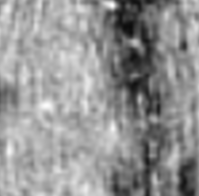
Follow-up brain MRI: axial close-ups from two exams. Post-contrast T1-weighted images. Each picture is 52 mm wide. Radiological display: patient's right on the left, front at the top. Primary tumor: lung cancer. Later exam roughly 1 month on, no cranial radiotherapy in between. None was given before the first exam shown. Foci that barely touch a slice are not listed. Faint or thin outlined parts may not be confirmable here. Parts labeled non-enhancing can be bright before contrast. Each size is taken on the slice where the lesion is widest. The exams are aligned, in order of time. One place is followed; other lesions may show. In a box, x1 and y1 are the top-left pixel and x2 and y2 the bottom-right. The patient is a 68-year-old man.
First exam: 4 mm, 0.01 mL, box x1=42 y1=101 x2=53 y2=112.
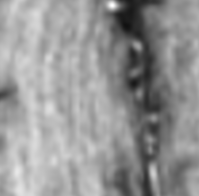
Second exam: 4 mm, 0.02 mL, faint, box x1=44 y1=101 x2=58 y2=114.
Findings: Target: a lesion in the right cerebral hemisphere. On the second exam, it measures 4 mm against 4 mm before (volume 0.01 to 0.02 mL).